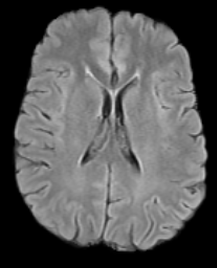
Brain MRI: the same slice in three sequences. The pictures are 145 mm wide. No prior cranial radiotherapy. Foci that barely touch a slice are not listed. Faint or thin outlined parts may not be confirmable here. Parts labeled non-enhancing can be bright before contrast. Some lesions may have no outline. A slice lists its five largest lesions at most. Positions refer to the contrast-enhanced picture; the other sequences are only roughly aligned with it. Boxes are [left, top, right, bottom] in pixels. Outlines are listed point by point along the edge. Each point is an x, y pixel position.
FLAIR image.
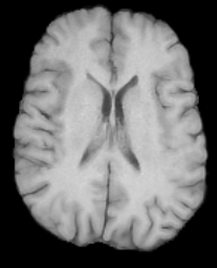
Unenhanced T1-weighted image.
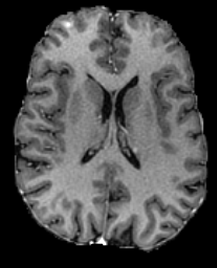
Contrast-enhanced T1-weighted image.
Two metastases lie at this level. In the right frontal lobe there is an enhancing metastasis, 7 × 5 mm. There is no edema around it at this level. Location in the picture: outline 64,21 73,22 73,25 70,28 66,28 66,27 63,25 63,22. In the left cerebral hemisphere there is a metastasis, 5 mm. No surrounding edema is seen on this slice. Position: box [133, 147, 137, 154].